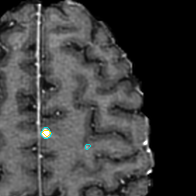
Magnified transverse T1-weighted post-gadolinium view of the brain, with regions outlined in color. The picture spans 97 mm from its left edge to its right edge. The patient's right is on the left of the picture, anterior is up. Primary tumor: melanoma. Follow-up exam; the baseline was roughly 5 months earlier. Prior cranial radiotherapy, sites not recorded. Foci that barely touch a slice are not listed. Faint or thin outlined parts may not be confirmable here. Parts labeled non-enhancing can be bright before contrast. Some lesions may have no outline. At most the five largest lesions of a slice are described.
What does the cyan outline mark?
A lesion in the paramedian frontal region measures 5 × 5 mm. It has a part labeled non-enhancing. An enhancing metastasis in the left frontoparietal region measures 3 mm.
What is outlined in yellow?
The part labeled non-enhancing, 4 mm.